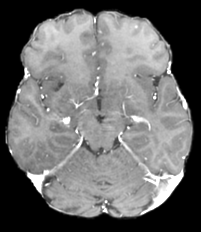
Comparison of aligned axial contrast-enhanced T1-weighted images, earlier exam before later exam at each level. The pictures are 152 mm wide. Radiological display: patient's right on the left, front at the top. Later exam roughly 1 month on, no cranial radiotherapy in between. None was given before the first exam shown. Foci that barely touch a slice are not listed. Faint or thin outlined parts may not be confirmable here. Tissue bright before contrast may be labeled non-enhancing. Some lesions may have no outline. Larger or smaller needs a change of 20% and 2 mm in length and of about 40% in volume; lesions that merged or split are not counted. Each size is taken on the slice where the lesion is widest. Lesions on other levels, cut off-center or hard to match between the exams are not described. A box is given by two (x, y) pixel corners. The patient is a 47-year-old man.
Level 1, earlier: lesion in the left frontal lobe, 3 mm, box (135, 25)-(137, 27).
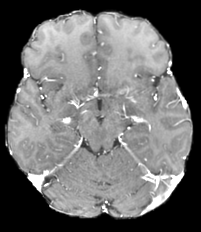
Level 1, later: the lesion in the left frontal lobe measures 2 mm, previously 3 mm (volume 0.009 to 0.007 mL), box (134, 26)-(136, 28).
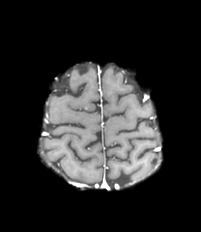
Level 2, earlier: lesion in the right frontoparietal region, 3 mm, faint, box (85, 108)-(88, 110).
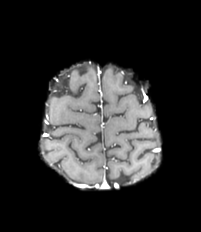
Level 2, later: the lesion in the right frontoparietal region has no outline now; it measured 3 mm.
Among the lesions described: one no longer outlined.